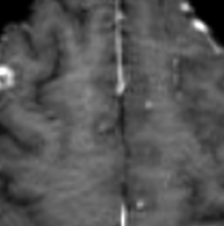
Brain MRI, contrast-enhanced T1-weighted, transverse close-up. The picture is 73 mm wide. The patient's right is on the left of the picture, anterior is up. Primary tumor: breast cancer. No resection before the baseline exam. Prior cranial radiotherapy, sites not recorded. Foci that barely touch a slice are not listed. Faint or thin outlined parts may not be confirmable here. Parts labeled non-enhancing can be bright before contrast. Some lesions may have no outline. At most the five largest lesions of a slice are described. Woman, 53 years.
{"lesion 1": "metastasis in the right frontal lobe, 9 × 6 mm in the part shown", "lesion 2": "enhancing lesion in the left frontal lobe, 3 mm"}